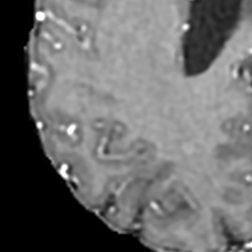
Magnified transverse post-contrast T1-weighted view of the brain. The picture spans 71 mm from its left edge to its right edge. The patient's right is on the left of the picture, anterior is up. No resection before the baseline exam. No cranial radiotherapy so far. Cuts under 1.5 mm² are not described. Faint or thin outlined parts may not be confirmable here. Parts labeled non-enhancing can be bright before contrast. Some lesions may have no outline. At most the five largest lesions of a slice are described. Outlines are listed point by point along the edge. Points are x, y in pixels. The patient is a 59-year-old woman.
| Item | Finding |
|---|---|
| Lesion 1 | thin, surface-based enhancing metastasis over the right parietal region, 9 × 6 mm, faint; outline 30,62 42,63 49,70 46,87 40,91 34,90 34,84 41,76 30,67 |
| Lesion 2 | poorly enhancing lesion in the right cerebral hemisphere, 16 × 9 mm in three parts; parts at outline 43,31 49,32 53,36 53,39 52,40 42,39 41,33 and outline 48,13 52,13 55,16 63,19 72,28 72,31 66,31 54,21 49,19 47,17 and outline 86,37 91,40 91,47 88,51 84,51 79,44 |